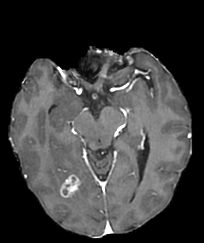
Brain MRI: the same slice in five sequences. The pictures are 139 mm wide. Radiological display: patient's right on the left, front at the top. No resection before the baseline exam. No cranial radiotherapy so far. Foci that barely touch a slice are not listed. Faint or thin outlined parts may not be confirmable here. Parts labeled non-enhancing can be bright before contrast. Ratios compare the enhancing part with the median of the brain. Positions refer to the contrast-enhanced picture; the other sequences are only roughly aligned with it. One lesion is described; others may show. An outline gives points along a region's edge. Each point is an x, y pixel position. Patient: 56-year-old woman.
T1-weighted post-gadolinium image.
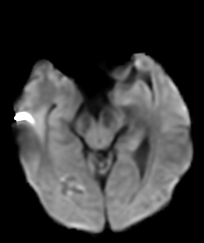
Diffusion-weighted image.
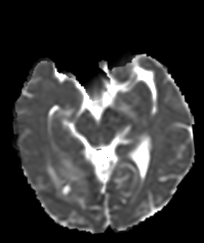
ADC map.
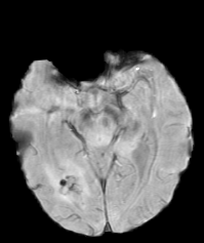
Susceptibility-weighted image.
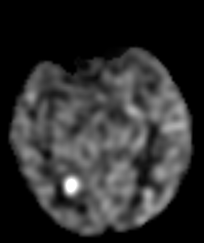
ASL perfusion image.
- An enhancing lesion, 19 × 14 mm, lies in the right temporo-occipital region. It is partly non-enhancing. Position: outline 71,173 80,178 81,186 72,197 64,199 59,193 60,185.
- The ADC of the enhancing part is about 1.4 times that of brain.
- The ASL signal of the enhancing part is about 2.3 times that of brain.